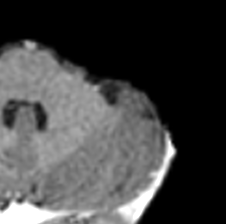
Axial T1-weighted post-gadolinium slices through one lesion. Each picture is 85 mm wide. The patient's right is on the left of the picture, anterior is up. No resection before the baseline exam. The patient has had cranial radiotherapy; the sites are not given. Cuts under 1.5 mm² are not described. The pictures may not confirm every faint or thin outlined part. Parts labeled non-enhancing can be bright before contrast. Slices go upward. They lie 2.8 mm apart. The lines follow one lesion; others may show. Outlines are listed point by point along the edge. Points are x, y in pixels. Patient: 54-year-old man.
Slice 1: the lesion has no outline here.
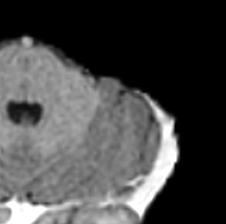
Slice 2: the lesion has no outline here.
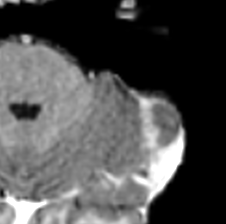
Slice 3: 20 × 7 mm, outline 143,106 151,111 152,121 158,131 156,153 150,160 143,158 143,125 139,122 139,110.
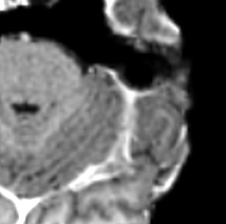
Slice 4: 43 × 18 mm, outline 128,93 133,93 138,99 138,128 134,132 132,142 128,145 128,152 136,161 128,162 126,165 119,165 115,161 111,162 103,171 118,173 111,175 109,180 97,180 82,190 72,190 70,181 73,178 80,178 86,167 98,165 113,144 118,142 122,129 122,105 126,102.
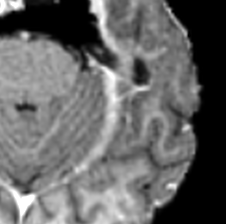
Slice 5: 36 × 11 mm, outline 111,78 119,86 119,127 115,130 113,139 100,157 92,162 89,167 78,167 78,162 82,161 85,155 89,154 96,145 96,141 102,132 104,112 107,110 107,102 104,100 104,82.
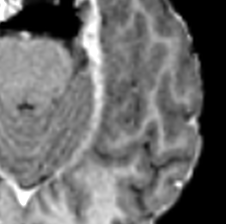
Slice 6: 42 × 9 mm, outline 93,42 100,50 102,60 102,94 104,102 100,128 89,146 78,154 76,147 83,140 85,131 89,128 91,117 94,115 91,111 91,91 94,87 91,85 89,72 89,45.
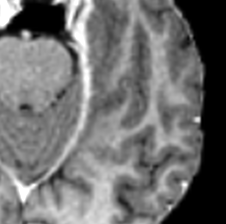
Slice 7: 37 × 8 mm, outline 83,51 89,56 91,111 89,118 85,122 85,130 80,143 76,148 67,149 65,148 70,141 70,136 77,132 78,117 81,115 83,108 83,75 81,73 81,61 78,59 78,54.
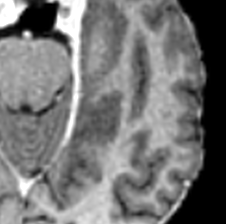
Slice 8: 33 × 7 mm, outline 76,54 82,57 78,63 78,76 82,79 82,102 78,106 76,129 73,131 70,141 65,142 65,123 70,115 70,101 72,98 70,60.
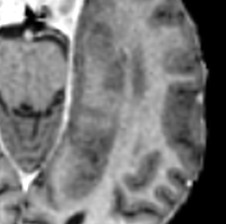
Slice 9: 17 × 4 mm, outline 67,85 72,86 71,120 64,130 63,110.
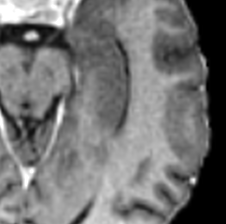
Slice 10: the lesion has no outline here.
{"lesion": "enhancing metastasis near the tentorium on the left", "size": "43 × 18 mm axial, 22 mm high, 2.4 mL"}